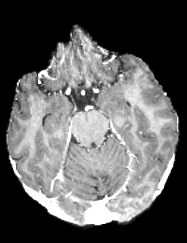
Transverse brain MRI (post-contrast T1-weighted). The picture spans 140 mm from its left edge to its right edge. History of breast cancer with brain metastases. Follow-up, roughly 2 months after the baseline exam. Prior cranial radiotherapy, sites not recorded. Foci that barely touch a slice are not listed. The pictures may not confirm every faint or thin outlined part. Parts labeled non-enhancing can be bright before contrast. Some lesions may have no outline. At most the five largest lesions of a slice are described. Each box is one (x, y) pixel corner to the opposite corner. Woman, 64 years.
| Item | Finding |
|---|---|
| Lesion 1 | enhancement along the surgical cavity near the tentorium on the right, 5 mm, faint; box (59, 185) to (65, 189) |